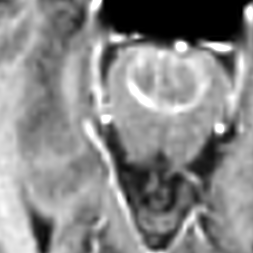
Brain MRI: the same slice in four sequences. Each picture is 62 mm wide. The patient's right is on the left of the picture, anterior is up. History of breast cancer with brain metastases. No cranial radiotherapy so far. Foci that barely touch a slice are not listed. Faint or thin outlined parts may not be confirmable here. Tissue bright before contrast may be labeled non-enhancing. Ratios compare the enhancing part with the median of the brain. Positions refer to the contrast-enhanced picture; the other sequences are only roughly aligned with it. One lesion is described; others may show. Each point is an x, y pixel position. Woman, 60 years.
Post-contrast T1-weighted image.
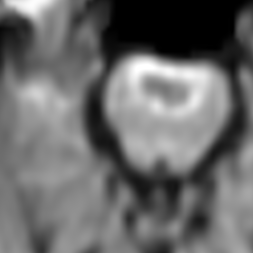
Diffusion-weighted image.
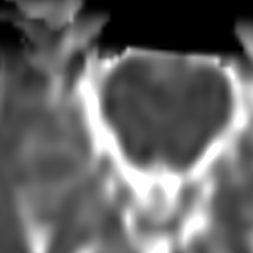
ADC map.
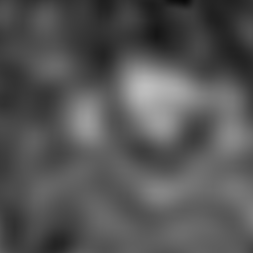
ASL perfusion image.
- A ring-enhancing lesion, 21 × 16 mm, lies in the brainstem. It is ring-enhancing. Location in the picture: (168, 85).
- The ADC of the enhancing part is about 0.9 times that of brain.
- The ASL signal of the enhancing part is about 1.6 times that of brain.